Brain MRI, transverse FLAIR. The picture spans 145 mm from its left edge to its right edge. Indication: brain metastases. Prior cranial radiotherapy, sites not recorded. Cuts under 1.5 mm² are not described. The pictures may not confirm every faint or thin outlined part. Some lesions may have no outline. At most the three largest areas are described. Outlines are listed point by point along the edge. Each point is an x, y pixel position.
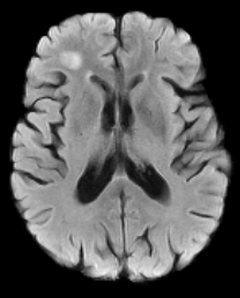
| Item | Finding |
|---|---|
| Edema 1 | 14 × 11 mm; outline 67,51 74,51 82,55 82,64 79,69 69,69 63,65 61,55 |